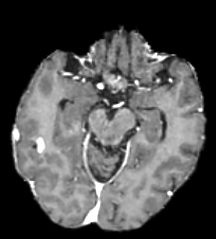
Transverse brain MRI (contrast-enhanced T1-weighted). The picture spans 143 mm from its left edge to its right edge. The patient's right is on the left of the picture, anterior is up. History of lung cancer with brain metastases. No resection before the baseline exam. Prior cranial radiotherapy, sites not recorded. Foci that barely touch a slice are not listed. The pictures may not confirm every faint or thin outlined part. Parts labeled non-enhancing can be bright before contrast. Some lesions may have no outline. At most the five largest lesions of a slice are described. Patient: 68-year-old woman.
- There is a surgical cavity in the right temporal lobe, 11 × 8 mm on this slice.